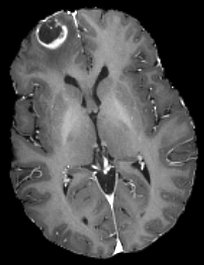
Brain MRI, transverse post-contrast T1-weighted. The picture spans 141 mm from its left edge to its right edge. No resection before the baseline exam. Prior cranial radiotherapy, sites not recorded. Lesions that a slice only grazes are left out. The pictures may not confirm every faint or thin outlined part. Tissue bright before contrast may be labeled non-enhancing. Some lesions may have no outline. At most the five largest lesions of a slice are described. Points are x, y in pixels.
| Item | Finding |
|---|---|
| Lesion 1 | ring-enhancing lesion in the right frontal lobe, 24 × 21 mm, rim-enhancing; (51, 35) |